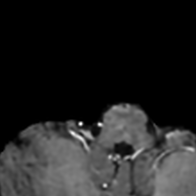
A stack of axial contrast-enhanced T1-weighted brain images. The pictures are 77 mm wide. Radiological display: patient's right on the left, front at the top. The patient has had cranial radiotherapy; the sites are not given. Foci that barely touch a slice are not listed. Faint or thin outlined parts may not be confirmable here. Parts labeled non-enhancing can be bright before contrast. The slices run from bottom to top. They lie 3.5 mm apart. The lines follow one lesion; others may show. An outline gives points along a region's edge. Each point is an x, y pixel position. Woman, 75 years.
Slice 1: the lesion has no outline here.
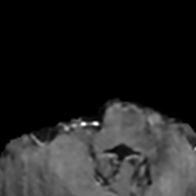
Slice 2: 6 × 5 mm, outline 153,112 160,115 161,123 150,124 148,117.
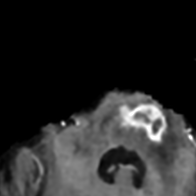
Slice 3: 22 × 15 mm, with a non-enhancing core, outline 146,102 156,104 166,116 166,136 160,143 153,143 139,130 125,130 116,121 118,107 123,103 134,107.
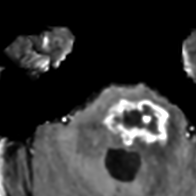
Slice 4: 27 × 20 mm, with a non-enhancing core, outline 118,100 152,100 161,104 170,113 167,144 148,145 137,139 127,147 120,136 107,130 102,119.
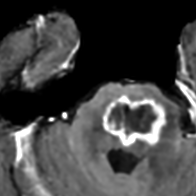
Slice 5: 26 × 22 mm, with a non-enhancing core, outline 124,94 133,100 155,100 164,107 166,127 158,144 136,143 125,148 104,131 107,104.
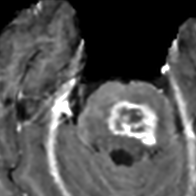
Slice 6: 23 × 19 mm, with a non-enhancing core, outline 118,99 149,103 158,109 157,145 148,149 136,139 111,134 106,113.
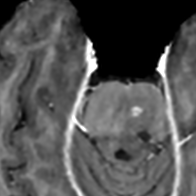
Slice 7: 16 × 7 mm in two parts, parts at outline 135,105 139,105 143,112 138,118 131,118 130,110 and outline 152,138 153,143 149,142.
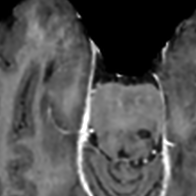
Slice 8: the lesion has no outline here.
Findings: There is an enhancing metastasis in the brainstem. Overall size: 27 × 20 mm axially, 20 mm craniocaudally; volume 4.6 mL. The non-enhancing core makes up 26% of its volume.